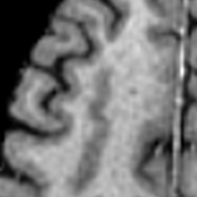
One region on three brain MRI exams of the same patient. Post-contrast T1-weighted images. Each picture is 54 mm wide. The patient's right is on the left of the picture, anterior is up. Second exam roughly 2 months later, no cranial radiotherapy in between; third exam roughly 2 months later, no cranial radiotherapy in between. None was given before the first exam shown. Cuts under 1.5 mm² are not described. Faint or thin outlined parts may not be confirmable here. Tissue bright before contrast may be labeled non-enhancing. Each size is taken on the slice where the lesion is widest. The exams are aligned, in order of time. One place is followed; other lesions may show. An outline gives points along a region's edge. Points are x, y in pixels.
First exam: no lesion outlined at this place.
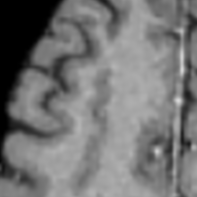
Second exam: no lesion outlined at this place.
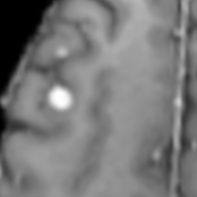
Third exam: 8 × 7 mm, 0.20 mL, outline 60,84 76,95 70,109 54,109 47,101 53,87.
The images follow a lesion in the right frontal lobe. On the second exam, it has no outline yet. On the third exam, it was not there before and measures 8 mm.